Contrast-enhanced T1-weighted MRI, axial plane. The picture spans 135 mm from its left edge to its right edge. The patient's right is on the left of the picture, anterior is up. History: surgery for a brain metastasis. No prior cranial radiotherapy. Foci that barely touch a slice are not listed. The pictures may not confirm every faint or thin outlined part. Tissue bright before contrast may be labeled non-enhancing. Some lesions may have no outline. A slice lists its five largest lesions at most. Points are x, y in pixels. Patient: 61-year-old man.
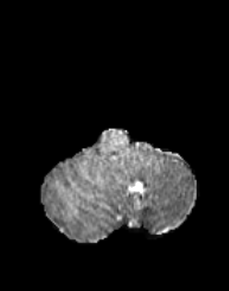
Postoperative cavity in the left cerebellar hemisphere, 32 × 13 mm. Position: (136, 186).